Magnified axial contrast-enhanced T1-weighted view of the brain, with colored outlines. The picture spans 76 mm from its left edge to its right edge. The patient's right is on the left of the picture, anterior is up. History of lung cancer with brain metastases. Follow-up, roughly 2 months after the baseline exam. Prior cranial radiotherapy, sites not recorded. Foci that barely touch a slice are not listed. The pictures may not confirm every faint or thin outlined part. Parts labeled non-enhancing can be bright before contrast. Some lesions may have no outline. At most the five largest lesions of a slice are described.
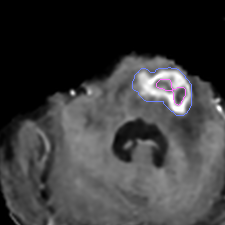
Blue: tumor; magenta: non-enhancing core.
There is an enhancing lesion in the brainstem, measuring 22 × 15 mm. It is partly non-enhancing.